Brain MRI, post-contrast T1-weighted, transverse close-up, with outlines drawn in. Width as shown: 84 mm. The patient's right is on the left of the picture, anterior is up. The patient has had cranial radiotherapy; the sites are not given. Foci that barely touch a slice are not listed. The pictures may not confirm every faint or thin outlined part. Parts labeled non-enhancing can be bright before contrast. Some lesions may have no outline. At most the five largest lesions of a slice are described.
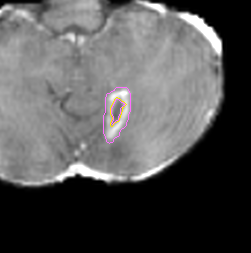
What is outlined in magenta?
Enhancement along the surgical cavity, 19 mm long and up to 5 mm thick, lies in the left cerebellar hemisphere.
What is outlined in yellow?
Postoperative cavity in the left cerebellar hemisphere, 10 × 5 mm.